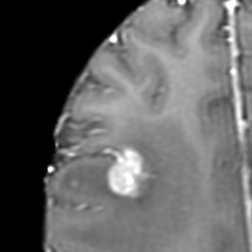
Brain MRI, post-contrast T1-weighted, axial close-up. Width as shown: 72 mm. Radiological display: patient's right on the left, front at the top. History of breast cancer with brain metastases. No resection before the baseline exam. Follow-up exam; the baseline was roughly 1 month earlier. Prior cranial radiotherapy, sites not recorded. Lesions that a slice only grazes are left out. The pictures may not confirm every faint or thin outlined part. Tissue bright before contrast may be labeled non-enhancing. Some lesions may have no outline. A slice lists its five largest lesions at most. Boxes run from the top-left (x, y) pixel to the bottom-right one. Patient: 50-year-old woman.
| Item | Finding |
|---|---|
| Lesion 1 | faint lesion in the right frontal lobe, 3 mm; box (70, 180) to (80, 188) |
| Lesion 2 | enhancing lesion in the right frontal lobe, 16 × 12 mm; box (107, 144) to (144, 200) |